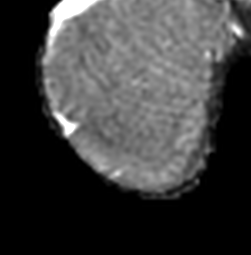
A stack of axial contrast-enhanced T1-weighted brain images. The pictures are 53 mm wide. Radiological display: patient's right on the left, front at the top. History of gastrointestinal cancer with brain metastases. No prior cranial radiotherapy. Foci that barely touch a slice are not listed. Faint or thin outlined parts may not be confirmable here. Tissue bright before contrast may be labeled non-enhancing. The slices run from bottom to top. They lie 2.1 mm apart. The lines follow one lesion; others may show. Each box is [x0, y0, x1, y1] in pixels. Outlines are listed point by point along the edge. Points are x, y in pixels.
Slice 1: the lesion has no outline here.
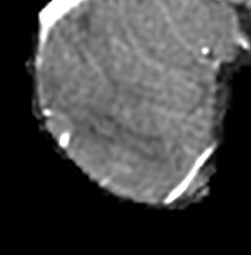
Slice 2: 4 mm, faint, box [112, 162, 131, 173].
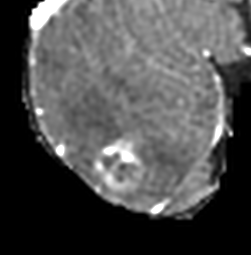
Slice 3: 14 × 12 mm, with a non-enhancing core, outline 126,132 143,142 146,178 136,192 114,196 96,182 92,158 106,140.
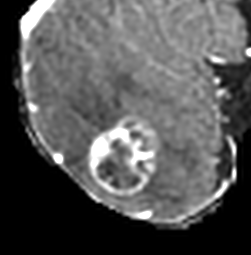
Slice 4: 19 × 15 mm, with a non-enhancing core, outline 122,111 149,113 161,134 156,174 138,197 107,197 88,178 93,136.
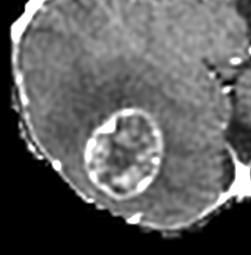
Slice 5: 21 × 17 mm, with a non-enhancing core, outline 128,104 160,112 164,160 145,197 115,204 88,185 81,148 96,122.
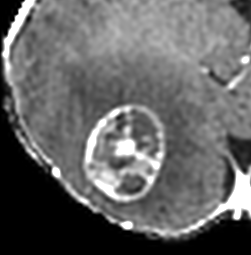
Slice 6: 22 × 18 mm, with a non-enhancing core, outline 143,101 164,118 164,167 137,204 114,204 92,190 81,148 102,112.
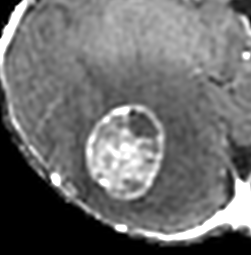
Slice 7: 22 × 17 mm, with a non-enhancing core, outline 136,101 164,121 164,167 156,190 121,204 88,178 81,148 102,112.
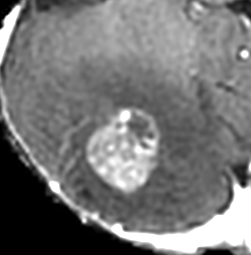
Slice 8: 19 × 16 mm, outline 128,104 158,113 164,128 160,165 135,197 106,190 84,158 89,131.
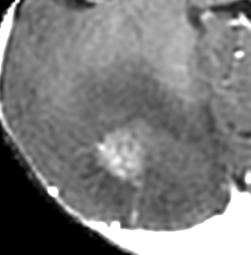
Slice 9: 15 × 12 mm, outline 130,116 145,116 156,127 156,144 146,159 145,173 121,183 103,169 92,149 107,129.
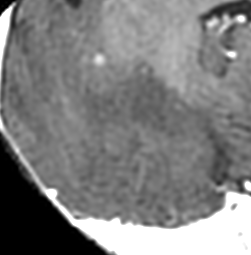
Slice 10: the lesion has no outline here.
- The images show a metastasis in the right cerebellar hemisphere.
- It measures 22 × 18 mm in the axial plane and 16 mm in total height, with a volume of 3.1 mL.
- The non-enhancing core makes up 26% of its volume.